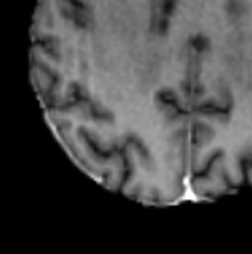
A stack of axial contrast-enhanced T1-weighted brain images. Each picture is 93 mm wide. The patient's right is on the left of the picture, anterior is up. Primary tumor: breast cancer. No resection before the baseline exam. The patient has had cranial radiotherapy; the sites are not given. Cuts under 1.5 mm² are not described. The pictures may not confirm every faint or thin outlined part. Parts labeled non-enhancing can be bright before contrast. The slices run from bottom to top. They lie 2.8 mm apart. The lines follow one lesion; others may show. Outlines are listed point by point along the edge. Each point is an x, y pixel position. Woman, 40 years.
Slice 1: the lesion has no outline here.
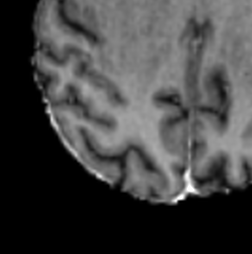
Slice 2: 41 mm long and up to 3 mm thick, outline (44, 98) (51, 101) (53, 110) (55, 111) (53, 117) (62, 125) (62, 130) (66, 142) (69, 143) (90, 164) (93, 164) (101, 173) (109, 177) (112, 177) (113, 178) (112, 187) (107, 183) (104, 183) (100, 181) (98, 178) (90, 175) (88, 171) (74, 157) (70, 155) (69, 151) (66, 149) (64, 145) (63, 140) (56, 135) (56, 132) (52, 128) (50, 118) (47, 116) (45, 111) (45, 106) (43, 103).
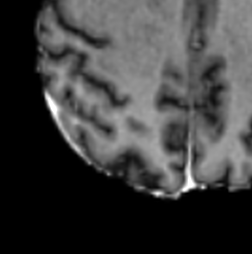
Slice 3: 32 mm long and up to 6 mm thick, outline (44, 88) (49, 88) (57, 103) (64, 106) (66, 121) (70, 124) (70, 134) (89, 152) (90, 162) (66, 143) (62, 132) (52, 121) (45, 105).
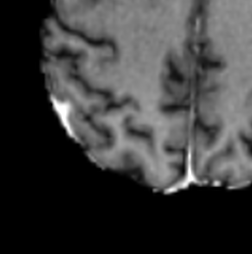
Slice 4: 20 mm long and up to 6 mm thick, outline (51, 98) (56, 98) (60, 103) (62, 100) (71, 100) (72, 115) (70, 122) (72, 130) (81, 138) (80, 143) (72, 143) (66, 137) (64, 129) (52, 109).
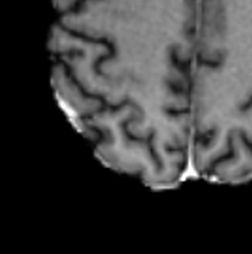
Slice 5: 19 mm long and up to 5 mm thick, outline (53, 92) (61, 92) (79, 111) (83, 112) (83, 118) (77, 121) (86, 126) (86, 132) (76, 131) (69, 120) (64, 117) (62, 110) (58, 107) (58, 101) (52, 96).
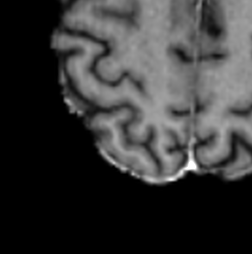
Slice 6: the lesion has no outline here.
{"lesion": "sheet-like enhancing lesion over the right parietal region", "size": "41 mm in the axial plane and 13 mm in height, 1.0 mL"}